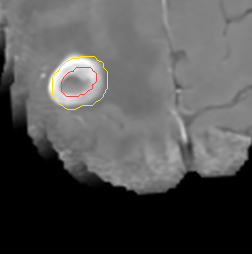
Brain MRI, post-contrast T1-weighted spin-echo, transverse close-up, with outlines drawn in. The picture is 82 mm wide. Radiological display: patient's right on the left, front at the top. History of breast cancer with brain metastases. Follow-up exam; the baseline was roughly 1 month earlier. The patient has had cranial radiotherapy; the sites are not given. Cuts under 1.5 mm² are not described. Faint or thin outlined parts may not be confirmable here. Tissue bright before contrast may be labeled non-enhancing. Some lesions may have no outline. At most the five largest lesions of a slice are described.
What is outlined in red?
The non-enhancing core, 13 × 9 mm.
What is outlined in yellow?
A metastasis in the right frontoparietal region measures 20 × 16 mm. It is ring-enhancing.